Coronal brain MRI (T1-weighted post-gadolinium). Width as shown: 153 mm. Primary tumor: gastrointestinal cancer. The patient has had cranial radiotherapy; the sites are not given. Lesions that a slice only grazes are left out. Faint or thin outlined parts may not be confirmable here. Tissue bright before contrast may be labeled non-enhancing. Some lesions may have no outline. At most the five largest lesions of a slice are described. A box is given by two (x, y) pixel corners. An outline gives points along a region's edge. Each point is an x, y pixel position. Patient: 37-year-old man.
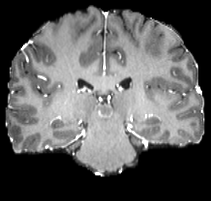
- There is an enhancing metastasis near the midline, measuring 14 × 11 mm in three parts. In the picture: parts at outline (95, 107) (97, 107) (99, 110) (101, 110) (101, 112) (103, 114) (106, 114) (107, 117) (99, 117) (98, 116) (98, 112) (95, 110) and box (105, 104)-(107, 106) and box (109, 111)-(113, 117).